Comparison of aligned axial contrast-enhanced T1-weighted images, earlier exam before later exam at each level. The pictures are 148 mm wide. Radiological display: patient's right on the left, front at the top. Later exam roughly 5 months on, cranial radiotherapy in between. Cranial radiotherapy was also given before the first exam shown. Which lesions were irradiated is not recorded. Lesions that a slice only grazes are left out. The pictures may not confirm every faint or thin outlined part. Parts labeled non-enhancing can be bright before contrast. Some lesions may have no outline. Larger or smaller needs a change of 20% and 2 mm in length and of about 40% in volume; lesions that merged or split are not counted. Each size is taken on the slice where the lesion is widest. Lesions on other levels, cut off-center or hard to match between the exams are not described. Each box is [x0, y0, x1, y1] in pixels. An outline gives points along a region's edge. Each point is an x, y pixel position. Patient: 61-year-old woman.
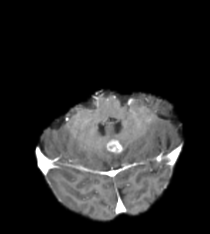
Level 1, earlier: lesion in the cerebellum near the midline, 14 mm, box [106, 140, 123, 153].
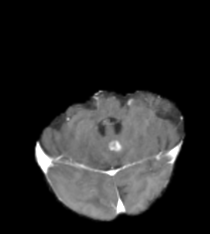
Level 1, later: the lesion in the cerebellum near the midline measures 12 mm, previously 14 mm (volume 0.56 to 0.33 mL), box [108, 141, 123, 154].
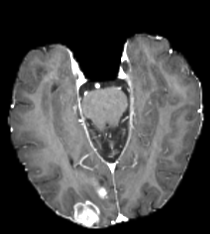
Level 2, earlier: lesion in the right parieto-occipital region, 22 mm, parts at box [73, 199, 100, 226] and outline 93,176 94,180 97,181 99,185 104,186 107,192 105,194 108,195 108,198 101,199 94,191 94,187 88,182.
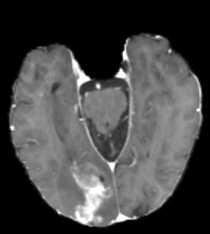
Level 2, later: the lesion in the right parieto-occipital region has a volume of 12 mL, previously 4.7 mL, box [71, 164, 111, 225].
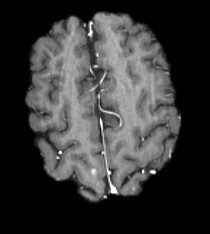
Level 3, earlier: lesion in the right frontoparietal region, 7 mm, box [91, 166, 97, 174]; lesion in the left frontoparietal region, 4 mm, box [133, 186, 135, 191].
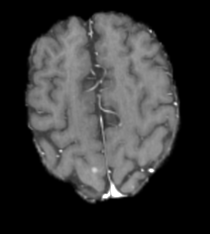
Level 3, later: the lesion in the right frontoparietal region measures 6 mm against 7 mm before (volume 0.09 to 0.05 mL), box [91, 167, 97, 173]; the lesion in the left frontoparietal region measures 3 mm against 4 mm before (volume 0.02 to 0.005 mL), box [131, 184, 134, 187].
- Lesions described: four.